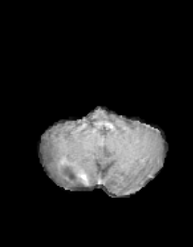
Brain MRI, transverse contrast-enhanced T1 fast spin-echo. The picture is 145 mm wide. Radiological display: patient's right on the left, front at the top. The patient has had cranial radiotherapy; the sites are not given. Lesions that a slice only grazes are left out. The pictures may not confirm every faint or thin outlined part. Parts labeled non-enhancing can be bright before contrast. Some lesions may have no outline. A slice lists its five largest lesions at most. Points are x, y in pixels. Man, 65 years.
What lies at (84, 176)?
There is enhancement along the surgical cavity in the right cerebellar hemisphere, measuring 31 mm long and up to 5 mm thick.
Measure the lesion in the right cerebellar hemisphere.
About 31 mm long and up to 5 mm thick.
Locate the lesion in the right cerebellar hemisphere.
(84, 176).